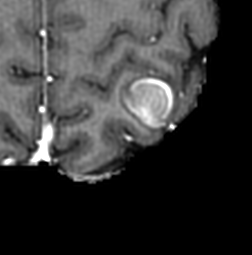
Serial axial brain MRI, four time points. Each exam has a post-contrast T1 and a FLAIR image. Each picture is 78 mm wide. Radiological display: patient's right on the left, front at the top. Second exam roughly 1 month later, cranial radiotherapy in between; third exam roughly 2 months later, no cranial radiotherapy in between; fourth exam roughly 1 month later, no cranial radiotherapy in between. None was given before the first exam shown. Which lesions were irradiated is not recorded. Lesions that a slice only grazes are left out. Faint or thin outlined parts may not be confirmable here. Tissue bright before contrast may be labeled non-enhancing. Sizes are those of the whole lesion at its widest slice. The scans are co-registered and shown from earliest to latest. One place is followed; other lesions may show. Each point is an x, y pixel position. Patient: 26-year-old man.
First exam: 17 × 15 mm, 1.7 mL, (151, 100).
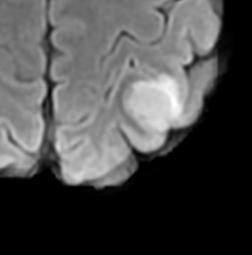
First exam, FLAIR: edema 20 × 12 mm at this level, 1.5 mL in all.
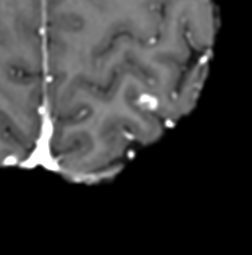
Second exam: 8 × 6 mm, 0.14 mL, (147, 103).
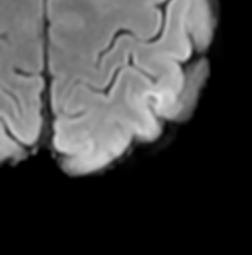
Second exam, FLAIR: edema 8 × 5 mm at this level, 0.22 mL in all.
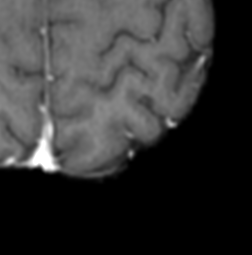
Third exam: surgical cavity.
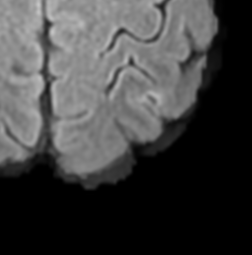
Third exam, FLAIR image.
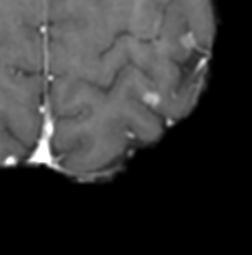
Fourth exam: 6 × 5 mm, 0.09 mL, (153, 97).
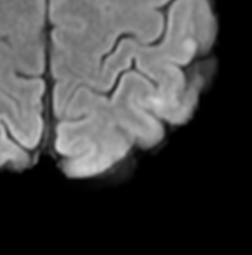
Fourth exam, FLAIR image.
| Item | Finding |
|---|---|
| Lesion | metastasis in the left parietal lobe |
| Second exam | has shrunk from 17 to 8 mm |
| Third exam | is no longer outlined (previously 8 mm) |
| Fourth exam | has an outline again (6 mm) |
| Edema | decreased, 1.5 to 0.04 mL |